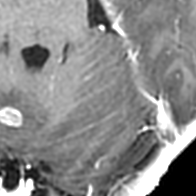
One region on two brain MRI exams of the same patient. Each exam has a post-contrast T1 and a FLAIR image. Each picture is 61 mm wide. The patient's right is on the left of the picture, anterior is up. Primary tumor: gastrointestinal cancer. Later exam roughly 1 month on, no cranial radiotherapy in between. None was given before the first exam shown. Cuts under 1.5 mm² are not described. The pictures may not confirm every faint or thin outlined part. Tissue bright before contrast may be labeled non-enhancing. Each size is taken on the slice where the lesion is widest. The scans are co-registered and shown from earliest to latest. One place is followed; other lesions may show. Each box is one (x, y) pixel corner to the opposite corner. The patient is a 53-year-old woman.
First exam: no lesion outlined at this place.
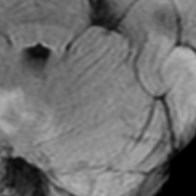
First exam, FLAIR image.
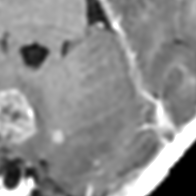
Second exam: 5 × 5 mm, 0.04 mL, box (51, 128) to (66, 143).
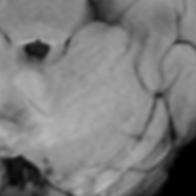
Second exam, FLAIR: edema 36 × 23 mm at this level.
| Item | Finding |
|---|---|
| Lesion | metastasis in the left medial cerebellum |
| Second exam | is new, measuring 5 mm |